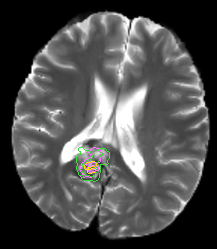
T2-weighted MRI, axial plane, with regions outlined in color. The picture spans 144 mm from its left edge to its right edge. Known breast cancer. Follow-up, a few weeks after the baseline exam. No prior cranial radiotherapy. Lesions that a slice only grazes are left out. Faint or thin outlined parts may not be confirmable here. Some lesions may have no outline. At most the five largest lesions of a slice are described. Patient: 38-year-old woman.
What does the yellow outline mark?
Postoperative cavity in the right cerebral hemisphere, 8 × 4 mm.
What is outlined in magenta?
Outlined tumor tissue in the right cerebral hemisphere measures 22 mm long and up to 7 mm thick.
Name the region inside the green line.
T2-bright signal (edema or treatment change), covering 1.8 cm² of this slice.